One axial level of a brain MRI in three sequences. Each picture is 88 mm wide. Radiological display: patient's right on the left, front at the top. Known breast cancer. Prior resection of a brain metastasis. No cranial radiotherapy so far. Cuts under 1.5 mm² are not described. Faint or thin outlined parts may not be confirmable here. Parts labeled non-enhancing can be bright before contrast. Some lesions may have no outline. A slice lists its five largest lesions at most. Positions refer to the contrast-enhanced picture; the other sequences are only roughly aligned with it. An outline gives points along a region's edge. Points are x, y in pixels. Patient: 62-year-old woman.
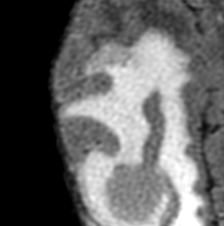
FLAIR image.
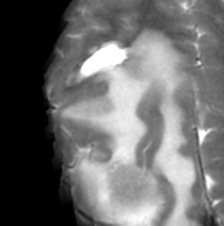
T2-weighted image.
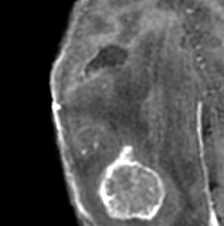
Post-contrast T1-weighted image.
Findings: A resection cavity of 20 × 10 mm lies in the right frontal lobe. T2/FLAIR-bright signal of 81 × 68 mm, edema or treatment change, borders it. Position: outline 109,42 128,48 129,55 126,61 108,72 101,71 86,76 84,64 96,55 98,48. There is enhancing tissue at the cavity margin in the right frontal lobe, measuring 21 × 12 mm in two parts. It barely stands out from the surrounding brain here. It lies within the bright signal around the cavity. Position: parts at outline 78,63 85,66 84,72 87,76 90,73 96,73 99,71 104,71 105,76 97,78 94,82 85,83 73,94 66,95 64,94 65,89 72,83 69,81 71,76 79,82 83,81 83,78 78,75 81,69 80,67 77,71 72,72 73,66 and outline 95,51 98,51 96,57 92,59 89,62 86,62. There is an enhancing metastasis in the right frontoparietal region, measuring 34 × 28 mm. It lies within the bright signal around the cavity. In the picture: outline 121,143 134,143 136,156 169,183 164,207 152,224 110,220 98,200 98,175.
Impression: Enhancing mass in the right frontoparietal region.